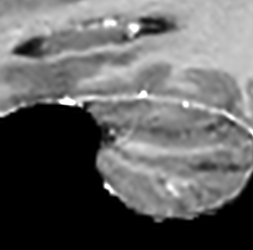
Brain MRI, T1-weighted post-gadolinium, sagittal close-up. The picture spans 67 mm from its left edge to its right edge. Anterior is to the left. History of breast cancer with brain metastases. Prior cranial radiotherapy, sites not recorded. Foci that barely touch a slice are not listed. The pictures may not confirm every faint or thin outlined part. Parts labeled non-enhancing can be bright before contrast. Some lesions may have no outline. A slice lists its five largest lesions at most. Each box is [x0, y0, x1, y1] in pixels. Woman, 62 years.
- A metastasis, 4 mm, lies in the left cerebellar hemisphere. Location in the picture: box [167, 181, 177, 193].